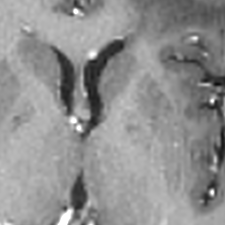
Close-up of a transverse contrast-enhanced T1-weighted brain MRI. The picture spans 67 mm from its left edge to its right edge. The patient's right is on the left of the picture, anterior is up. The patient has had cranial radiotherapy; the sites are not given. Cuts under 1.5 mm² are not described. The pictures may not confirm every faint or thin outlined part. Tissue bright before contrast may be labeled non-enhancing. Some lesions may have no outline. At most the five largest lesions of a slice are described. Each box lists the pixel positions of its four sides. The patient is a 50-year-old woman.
In or next to the corpus callosum there is a metastasis, 4 mm. Location in the picture: box left=88, top=48, right=98, bottom=60. An enhancing lesion in the left frontotemporal region measures 4 mm in the part shown. Position: box left=223, top=101, right=224, bottom=115.